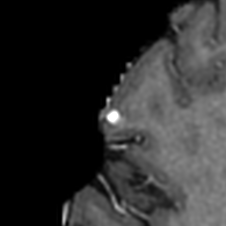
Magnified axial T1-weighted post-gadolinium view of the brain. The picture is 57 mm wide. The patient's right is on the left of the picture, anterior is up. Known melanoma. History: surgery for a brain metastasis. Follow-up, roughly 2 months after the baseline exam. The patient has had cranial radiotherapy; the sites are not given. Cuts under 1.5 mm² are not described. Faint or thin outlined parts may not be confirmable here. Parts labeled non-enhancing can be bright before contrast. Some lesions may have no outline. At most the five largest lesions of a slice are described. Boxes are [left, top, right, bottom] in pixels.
Findings: A metastasis in the right frontal lobe measures 5 × 4 mm. In the picture: box [104, 109, 123, 123].
Impression: Metastasis in the right frontal lobe.